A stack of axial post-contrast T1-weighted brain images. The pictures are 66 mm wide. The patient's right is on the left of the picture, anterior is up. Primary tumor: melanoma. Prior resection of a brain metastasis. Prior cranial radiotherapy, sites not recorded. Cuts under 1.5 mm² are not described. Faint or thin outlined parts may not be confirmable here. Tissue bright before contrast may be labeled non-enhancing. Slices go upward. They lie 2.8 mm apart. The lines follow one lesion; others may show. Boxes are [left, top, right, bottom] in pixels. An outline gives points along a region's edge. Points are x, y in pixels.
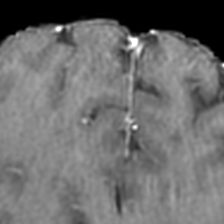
Slice 1: the lesion has no outline here.
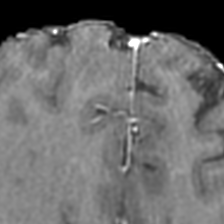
Slice 2: 4 mm, faint, box [85, 29, 88, 41].
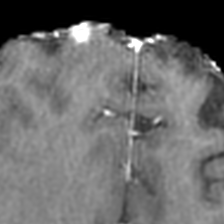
Slice 3: 8 × 7 mm, with a part labeled non-enhancing, outline 80,21 89,21 92,26 92,35 86,45 75,44 66,34 70,24.
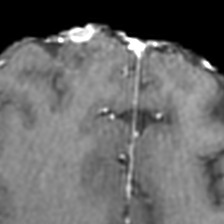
Slice 4: 10 × 7 mm, with a part labeled non-enhancing, outline 72,23 95,25 97,34 89,42 77,45 71,42 62,29.
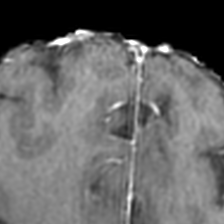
Slice 5: 10 × 5 mm, with a part labeled non-enhancing, outline 75,25 85,26 93,35 80,41 69,40 61,34 62,30.
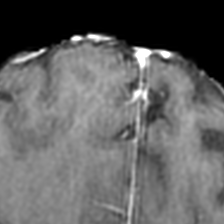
Slice 6: 8 × 4 mm, with a part labeled non-enhancing, outline 76,26 89,29 86,34 69,41 64,31 73,30.
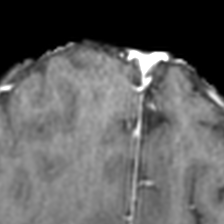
Slice 7: the lesion has no outline here.
The images show a metastasis in the right frontal region. It measures 10 × 7 mm in the axial plane and 13 mm in total height, with a volume of 0.38 mL. The part labeled non-enhancing makes up 57% of its volume.